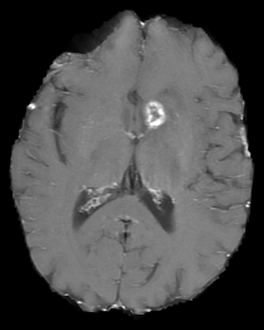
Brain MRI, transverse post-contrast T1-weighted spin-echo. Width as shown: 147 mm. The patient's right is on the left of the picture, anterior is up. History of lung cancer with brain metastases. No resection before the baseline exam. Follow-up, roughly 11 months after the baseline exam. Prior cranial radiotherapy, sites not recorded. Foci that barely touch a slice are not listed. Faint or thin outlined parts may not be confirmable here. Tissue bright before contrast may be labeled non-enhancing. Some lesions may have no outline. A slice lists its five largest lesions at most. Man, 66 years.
Findings: An enhancing lesion in the left deep gray matter measures 18 × 17 mm. A non-enhancing core lies within it.
Impression: Metastasis in the left deep gray matter.